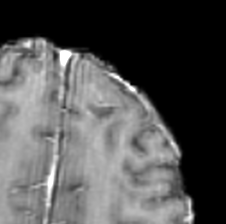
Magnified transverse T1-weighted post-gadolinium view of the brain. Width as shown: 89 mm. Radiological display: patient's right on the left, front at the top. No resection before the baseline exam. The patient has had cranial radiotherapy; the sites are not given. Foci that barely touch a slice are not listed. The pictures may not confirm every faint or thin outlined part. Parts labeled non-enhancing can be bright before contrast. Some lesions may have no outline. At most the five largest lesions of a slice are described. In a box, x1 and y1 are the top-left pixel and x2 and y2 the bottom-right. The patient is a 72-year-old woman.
Findings: A poorly enhancing lesion, 9 × 5 mm, lies in the left frontal lobe. Position: box x1=96 y1=91 x2=114 y2=107.
Impression: Lesion in the left frontal lobe.